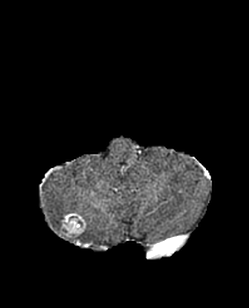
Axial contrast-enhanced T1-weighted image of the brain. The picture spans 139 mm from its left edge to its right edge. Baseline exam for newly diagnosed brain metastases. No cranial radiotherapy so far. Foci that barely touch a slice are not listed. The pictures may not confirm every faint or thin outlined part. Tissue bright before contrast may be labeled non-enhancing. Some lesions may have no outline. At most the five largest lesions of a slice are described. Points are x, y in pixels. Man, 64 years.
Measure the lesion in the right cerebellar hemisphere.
About 16 × 14 mm.
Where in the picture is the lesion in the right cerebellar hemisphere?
(73, 225).
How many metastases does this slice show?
One: 16 × 14 mm in the right cerebellar hemisphere.